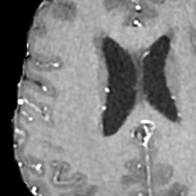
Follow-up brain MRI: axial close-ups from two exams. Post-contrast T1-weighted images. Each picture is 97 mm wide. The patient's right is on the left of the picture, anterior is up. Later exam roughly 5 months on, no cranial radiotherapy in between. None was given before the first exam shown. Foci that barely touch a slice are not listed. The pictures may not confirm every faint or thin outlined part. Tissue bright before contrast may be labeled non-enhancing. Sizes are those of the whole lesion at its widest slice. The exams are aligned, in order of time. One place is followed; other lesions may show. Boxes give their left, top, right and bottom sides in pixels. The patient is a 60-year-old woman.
First exam: 12 mm across, 0.06 mL, faint, box left=14, top=128, right=25, bottom=145.
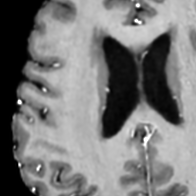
Second exam: no lesion outlined at this place.
Findings: Target: a sheet-like enhancing lesion over the right parietal region. On the second exam, it has no outline now; it measured 12 mm.
Impression: Lesion over the right parietal region: no longer outlined.